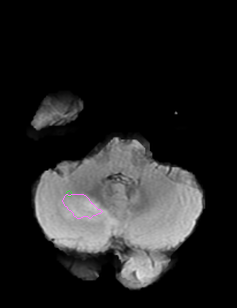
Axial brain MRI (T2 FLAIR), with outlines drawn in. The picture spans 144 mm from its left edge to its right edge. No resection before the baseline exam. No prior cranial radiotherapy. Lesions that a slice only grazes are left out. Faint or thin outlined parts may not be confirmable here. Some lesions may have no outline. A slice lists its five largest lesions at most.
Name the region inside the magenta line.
FLAIR-bright signal (edema), covering 2.0 cm² of this slice.
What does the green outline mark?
A lesion, 3 mm, lies in the right cerebellar hemisphere.